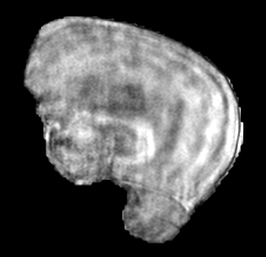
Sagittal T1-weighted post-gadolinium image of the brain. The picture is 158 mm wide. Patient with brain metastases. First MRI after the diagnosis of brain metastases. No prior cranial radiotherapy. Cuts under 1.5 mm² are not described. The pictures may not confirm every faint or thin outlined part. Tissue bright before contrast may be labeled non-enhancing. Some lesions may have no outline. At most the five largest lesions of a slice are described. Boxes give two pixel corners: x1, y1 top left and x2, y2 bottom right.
{"lesion 1": "enhancing tissue at the cavity margin in the left cerebral hemisphere, 48 × 26 mm, rim-enhancing; box x1=79 y1=113 x2=156 y2=163"}